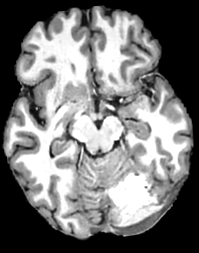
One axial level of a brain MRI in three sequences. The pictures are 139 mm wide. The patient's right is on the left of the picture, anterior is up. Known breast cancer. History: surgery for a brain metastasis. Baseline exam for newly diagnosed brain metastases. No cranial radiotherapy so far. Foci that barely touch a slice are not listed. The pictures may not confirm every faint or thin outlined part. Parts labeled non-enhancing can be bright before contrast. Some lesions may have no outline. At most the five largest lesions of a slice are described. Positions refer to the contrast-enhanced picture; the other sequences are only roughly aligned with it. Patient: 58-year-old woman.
Pre-contrast T1-weighted image.
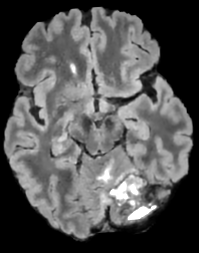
T2 FLAIR image.
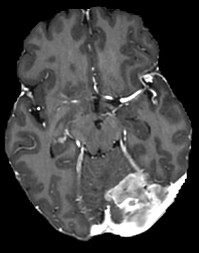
T1-weighted post-gadolinium image.
There is a surgical cavity near the tentorium on the left, 32 × 29 mm on this slice. T2/FLAIR-bright signal of 36 × 22 mm, edema or treatment change, borders it. There is enhancement along the surgical cavity in the left cerebellar hemisphere, measuring 36 × 22 mm in three parts. The same patch of bright signal touches it.